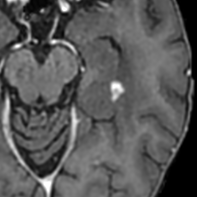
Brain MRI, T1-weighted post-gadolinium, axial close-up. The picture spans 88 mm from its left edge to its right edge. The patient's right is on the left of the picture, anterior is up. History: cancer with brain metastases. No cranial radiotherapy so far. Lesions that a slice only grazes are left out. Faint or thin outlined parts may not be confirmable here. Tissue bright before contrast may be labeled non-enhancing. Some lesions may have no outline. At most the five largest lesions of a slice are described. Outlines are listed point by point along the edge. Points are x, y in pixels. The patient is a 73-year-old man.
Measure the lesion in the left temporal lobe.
About 10 × 7 mm.
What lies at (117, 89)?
In the left temporal lobe there is an enhancing metastasis, 10 × 7 mm.
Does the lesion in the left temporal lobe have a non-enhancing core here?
No non-enhancing core is outlined in it.